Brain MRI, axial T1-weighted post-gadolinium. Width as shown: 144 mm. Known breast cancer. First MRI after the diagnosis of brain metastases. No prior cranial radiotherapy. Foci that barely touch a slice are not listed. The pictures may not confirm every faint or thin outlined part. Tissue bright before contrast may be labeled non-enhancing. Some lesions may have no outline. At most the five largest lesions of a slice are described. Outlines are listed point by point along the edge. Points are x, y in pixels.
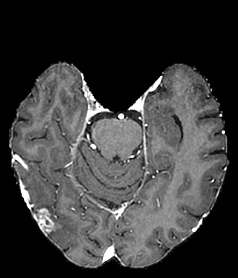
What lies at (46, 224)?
A metastasis near the tentorium on the right measures 18 × 14 mm. A small part of it does not enhance.
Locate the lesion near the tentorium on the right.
Outline (42, 207) (46, 207) (49, 210) (51, 213) (51, 218) (55, 222) (63, 226) (48, 235) (43, 234) (39, 229) (36, 220) (37, 210).
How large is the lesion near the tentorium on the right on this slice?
About 18 × 14 mm.